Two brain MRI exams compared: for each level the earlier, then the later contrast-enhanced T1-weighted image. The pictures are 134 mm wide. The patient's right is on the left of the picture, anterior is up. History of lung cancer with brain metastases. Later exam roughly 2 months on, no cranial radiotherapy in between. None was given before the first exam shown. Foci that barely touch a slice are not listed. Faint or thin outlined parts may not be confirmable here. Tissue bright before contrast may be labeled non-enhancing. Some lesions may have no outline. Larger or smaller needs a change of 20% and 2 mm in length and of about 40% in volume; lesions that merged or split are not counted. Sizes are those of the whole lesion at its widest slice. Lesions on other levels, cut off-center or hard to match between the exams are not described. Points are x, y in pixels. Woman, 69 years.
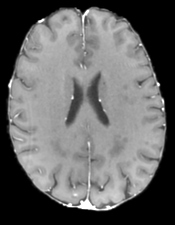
Level 1, earlier: lesion in the right parieto-occipital region, 4 mm, (75, 194).
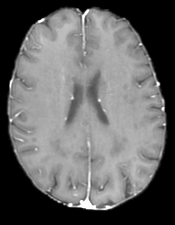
Level 1, later: the lesion in the right parieto-occipital region measures 4 mm against 4 mm before (volume 0.02 to 0.02 mL), (74, 194).
- Outlined metastases on the whole exam: one earlier, one now.
- Their total volume went from 0.02 to 0.02 mL.